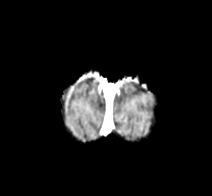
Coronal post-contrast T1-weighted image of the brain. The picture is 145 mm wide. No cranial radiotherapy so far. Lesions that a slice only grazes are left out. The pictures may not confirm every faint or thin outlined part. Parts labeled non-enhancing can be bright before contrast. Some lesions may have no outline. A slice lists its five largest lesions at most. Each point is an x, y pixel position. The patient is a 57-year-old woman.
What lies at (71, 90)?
There is a sheet-like enhancing lesion over the right parieto-occipital region, measuring 19 mm long and up to 3 mm thick.
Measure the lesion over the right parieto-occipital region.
About 19 mm long and up to 3 mm thick.
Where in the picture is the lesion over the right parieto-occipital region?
(71, 90).